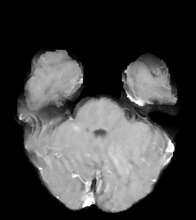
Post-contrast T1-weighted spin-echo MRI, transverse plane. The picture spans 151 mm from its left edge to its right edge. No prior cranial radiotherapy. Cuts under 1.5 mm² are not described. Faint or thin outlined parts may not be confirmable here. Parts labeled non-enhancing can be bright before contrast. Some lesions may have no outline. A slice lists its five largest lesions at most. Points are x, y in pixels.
{"lesion 1": "metastatic lesion in the right temporal lobe, 16 × 13 mm; (30, 94)", "lesion 2": "poorly enhancing lesion near the tentorium on the right, 8 × 6 mm; (75, 126)", "lesion 3": "faint lesion in the right medial cerebellum, 4 mm; (86, 153)"}